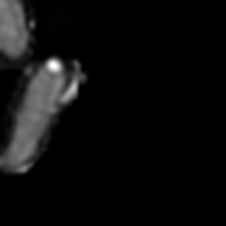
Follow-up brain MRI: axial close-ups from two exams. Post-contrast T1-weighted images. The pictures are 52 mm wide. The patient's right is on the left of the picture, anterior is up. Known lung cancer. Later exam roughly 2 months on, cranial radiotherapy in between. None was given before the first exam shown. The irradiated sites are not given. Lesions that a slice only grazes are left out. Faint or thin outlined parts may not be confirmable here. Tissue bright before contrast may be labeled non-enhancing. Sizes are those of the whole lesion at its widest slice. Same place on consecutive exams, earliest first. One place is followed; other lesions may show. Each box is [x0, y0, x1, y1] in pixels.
First exam: 4 mm, 0.02 mL, box [47, 60, 62, 75].
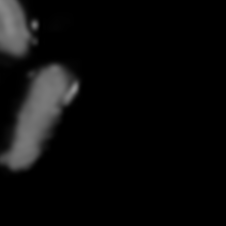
Second exam: no lesion outlined at this place.
- Target: a metastasis in the left frontal region.
- On the second exam, it is not outlined any more (4 mm before).